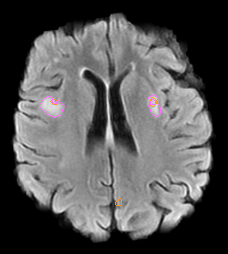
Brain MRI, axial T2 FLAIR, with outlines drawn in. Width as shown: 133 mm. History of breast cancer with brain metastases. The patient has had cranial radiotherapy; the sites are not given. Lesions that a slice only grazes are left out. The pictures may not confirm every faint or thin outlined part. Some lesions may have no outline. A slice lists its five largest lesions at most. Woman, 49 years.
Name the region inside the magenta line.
Edema, covering 1.5 cm² of this slice.
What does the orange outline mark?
In the right fronto-insular region there is a lesion, 4 mm. A lesion in the paramedian parietal region measures 4 mm. A metastasis, 5 mm, lies in the left deep gray matter.